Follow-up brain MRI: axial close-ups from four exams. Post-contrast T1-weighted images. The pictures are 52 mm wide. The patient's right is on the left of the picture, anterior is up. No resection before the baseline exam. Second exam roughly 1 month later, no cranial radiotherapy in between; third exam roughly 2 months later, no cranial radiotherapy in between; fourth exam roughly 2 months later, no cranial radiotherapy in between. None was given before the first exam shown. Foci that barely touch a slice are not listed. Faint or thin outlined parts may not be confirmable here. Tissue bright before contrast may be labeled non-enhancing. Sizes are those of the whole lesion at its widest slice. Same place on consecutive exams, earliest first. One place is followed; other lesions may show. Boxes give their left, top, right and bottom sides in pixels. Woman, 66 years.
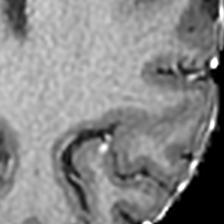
First exam: 3 mm, 0.01 mL, box left=96, top=144, right=108, bottom=153.
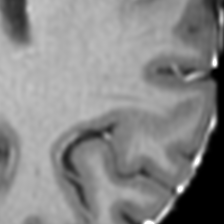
Second exam: no lesion outlined at this place.
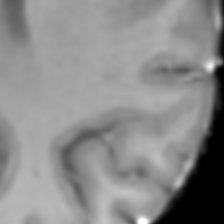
Third exam: no lesion outlined at this place.
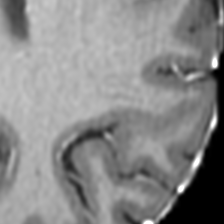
Fourth exam: no lesion outlined at this place.
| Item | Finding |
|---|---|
| Lesion | metastasis in the left parietal lobe |
| Second exam | is no longer outlined (previously 3 mm) |
| Third exam | still has no outline |
| Fourth exam | still has no outline |